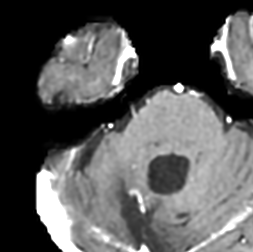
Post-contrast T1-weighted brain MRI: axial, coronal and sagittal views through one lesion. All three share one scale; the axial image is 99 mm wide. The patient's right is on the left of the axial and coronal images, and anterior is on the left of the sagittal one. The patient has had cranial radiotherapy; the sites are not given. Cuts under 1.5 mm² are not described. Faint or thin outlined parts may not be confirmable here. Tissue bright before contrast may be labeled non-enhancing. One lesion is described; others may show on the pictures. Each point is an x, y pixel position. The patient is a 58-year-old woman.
Axial: 6 × 4 mm, (132, 191).
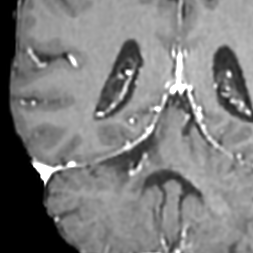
Coronal: 12 mm long and up to 4 mm thick, (144, 159).
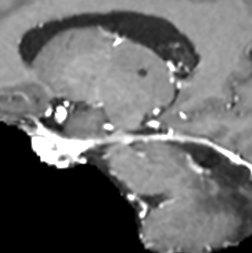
Sagittal: 12 × 4 mm in two parts, parts at (191, 164) and (201, 176).
The images show enhancing tissue at the cavity margin in the right cerebellar hemisphere. It extends over 9 mm in the axial plane and 11 mm in height; volume 0.11 mL.